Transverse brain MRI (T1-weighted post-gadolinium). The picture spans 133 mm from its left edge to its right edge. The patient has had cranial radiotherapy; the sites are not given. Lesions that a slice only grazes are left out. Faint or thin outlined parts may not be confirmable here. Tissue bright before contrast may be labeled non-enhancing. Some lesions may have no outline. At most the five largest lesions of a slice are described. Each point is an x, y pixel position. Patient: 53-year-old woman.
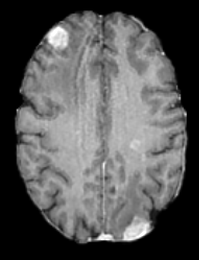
In the right frontal lobe there is a metastatic lesion, 17 × 16 mm. Location in the picture: (58, 37). An enhancing lesion, 22 × 15 mm, lies in the left parieto-occipital region. In the picture: (138, 227). In the left frontoparietal region there is a poorly enhancing lesion, 10 × 9 mm. Position: (133, 144).